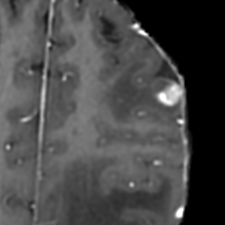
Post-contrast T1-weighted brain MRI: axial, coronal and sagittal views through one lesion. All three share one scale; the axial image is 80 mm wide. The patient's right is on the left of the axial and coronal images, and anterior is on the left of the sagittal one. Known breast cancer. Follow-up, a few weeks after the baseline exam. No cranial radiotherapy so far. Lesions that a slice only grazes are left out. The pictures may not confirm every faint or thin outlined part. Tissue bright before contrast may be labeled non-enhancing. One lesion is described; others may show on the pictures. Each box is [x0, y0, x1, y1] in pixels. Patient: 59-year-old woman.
Axial: 10 × 9 mm, box [155, 82, 183, 108].
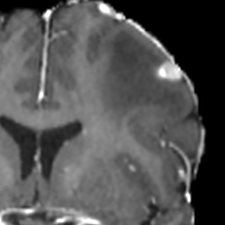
Coronal: 10 × 9 mm, box [155, 58, 183, 82].
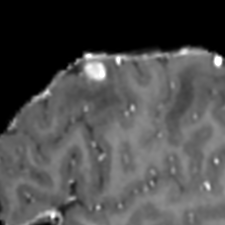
Sagittal: 10 × 9 mm, box [84, 59, 108, 82].
{"lesion": "enhancing lesion in the left frontal lobe", "size": "10 × 9 mm axial, 8 mm high, 0.34 mL"}